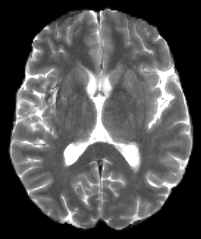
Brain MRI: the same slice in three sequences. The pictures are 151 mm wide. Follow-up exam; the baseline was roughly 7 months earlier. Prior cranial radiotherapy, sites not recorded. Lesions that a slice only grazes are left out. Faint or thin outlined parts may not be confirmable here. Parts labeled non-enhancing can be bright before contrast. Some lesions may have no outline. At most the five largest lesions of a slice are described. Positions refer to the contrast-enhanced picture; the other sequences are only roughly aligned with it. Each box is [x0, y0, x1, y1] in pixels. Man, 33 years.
T2-weighted image.
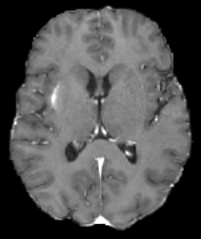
T1-weighted post-gadolinium image.
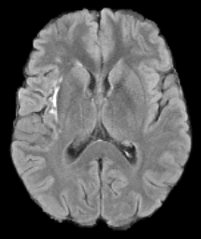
T2 FLAIR image.
Findings: An enhancing mass, 22 × 7 mm, lies in the right subinsular region. It has a part labeled non-enhancing. Edema of 15 × 7 mm is outlined next to it on this slice. In the picture: box [50, 81, 60, 110].
Impression: Enhancing metastasis in the right subinsular region.